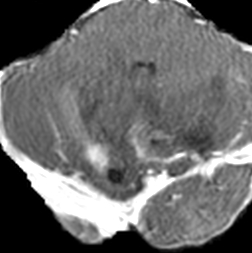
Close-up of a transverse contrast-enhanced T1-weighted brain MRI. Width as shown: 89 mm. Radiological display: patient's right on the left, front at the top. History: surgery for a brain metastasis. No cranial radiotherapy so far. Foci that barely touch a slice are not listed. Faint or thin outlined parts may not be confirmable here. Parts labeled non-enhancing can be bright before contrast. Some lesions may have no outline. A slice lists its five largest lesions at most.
{"cavity": "in the medial cerebellum, mostly on the right, 41 × 30 mm"}